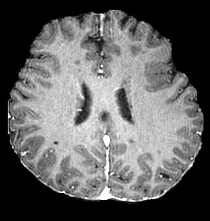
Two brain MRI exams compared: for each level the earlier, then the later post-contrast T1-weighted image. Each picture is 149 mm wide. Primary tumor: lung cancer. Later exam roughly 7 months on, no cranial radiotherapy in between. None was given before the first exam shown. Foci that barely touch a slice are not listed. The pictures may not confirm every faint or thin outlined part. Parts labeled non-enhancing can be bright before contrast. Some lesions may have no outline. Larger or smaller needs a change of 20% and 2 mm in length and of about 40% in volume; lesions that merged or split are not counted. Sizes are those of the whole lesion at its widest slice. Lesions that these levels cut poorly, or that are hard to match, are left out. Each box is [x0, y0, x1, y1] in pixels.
Level 1, earlier: no lesion outlined.
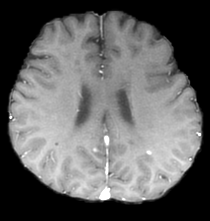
Level 1, later: the lesion in the left parietal lobe has newly appeared (5 mm), box [147, 150, 152, 155]; the lesion in the right cerebral hemisphere is new, measuring 5 mm, box [93, 148, 99, 152].
Findings: Among the lesions described: two new.
Impression: New lesions.